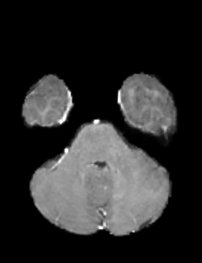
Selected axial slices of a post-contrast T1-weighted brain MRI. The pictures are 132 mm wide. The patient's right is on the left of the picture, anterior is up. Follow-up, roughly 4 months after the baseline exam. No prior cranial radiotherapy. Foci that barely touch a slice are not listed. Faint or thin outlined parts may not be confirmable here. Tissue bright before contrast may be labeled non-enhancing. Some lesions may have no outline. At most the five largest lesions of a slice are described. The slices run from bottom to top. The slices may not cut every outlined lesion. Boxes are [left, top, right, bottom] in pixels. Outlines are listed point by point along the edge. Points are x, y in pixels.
Slice 1: No metastasis is outlined at this level.
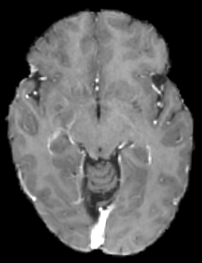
Slice 2: No metastasis is outlined at this level.
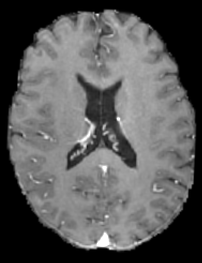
Slice 3: No metastasis recorded here.
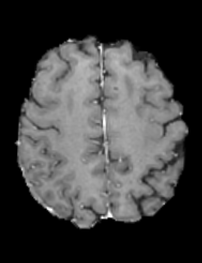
Slice 4: No metastasis recorded here.
{"metastases": "none outlined"}